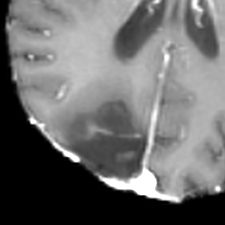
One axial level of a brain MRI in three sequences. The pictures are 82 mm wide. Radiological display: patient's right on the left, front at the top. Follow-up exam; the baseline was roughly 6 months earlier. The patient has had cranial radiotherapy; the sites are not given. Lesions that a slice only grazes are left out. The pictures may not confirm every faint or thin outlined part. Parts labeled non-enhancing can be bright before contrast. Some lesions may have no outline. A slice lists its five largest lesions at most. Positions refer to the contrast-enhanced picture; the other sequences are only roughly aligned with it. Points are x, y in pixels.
Contrast-enhanced T1-weighted image.
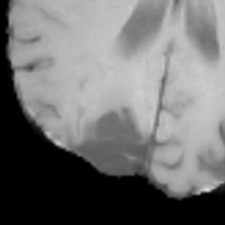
Unenhanced T1-weighted image.
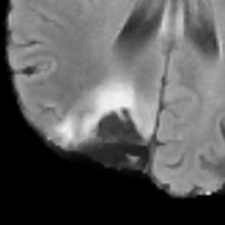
T2 FLAIR image.
Findings: A resection cavity of 27 × 26 mm lies in the right parieto-occipital region. T2/FLAIR-bright signal of 38 × 28 mm, edema or treatment change, borders it. Position: (118, 149). Enhancing tissue at the cavity margin, 9 × 3 mm, lies in the right parieto-occipital region. Its enhancement is faint at this level. The bright signal around the cavity reaches it. In the picture: (94, 129). Enhancement along the surgical cavity, 2 mm, lies in the right parieto-occipital region. It is faint on this slice. The bright signal around the cavity reaches it. Position: (136, 135).
Impression: Enhancement along the surgical cavity in the right parieto-occipital region.